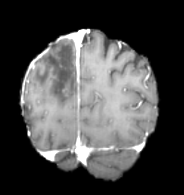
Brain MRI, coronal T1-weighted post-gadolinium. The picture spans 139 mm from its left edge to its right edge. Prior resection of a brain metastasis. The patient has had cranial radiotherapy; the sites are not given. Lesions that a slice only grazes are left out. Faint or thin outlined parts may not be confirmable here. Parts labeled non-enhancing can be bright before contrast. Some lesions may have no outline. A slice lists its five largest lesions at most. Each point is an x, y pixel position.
A resection cavity of 34 × 21 mm lies in the right parieto-occipital region. Position: (62, 70). Enhancement along the surgical cavity, 10 × 8 mm, lies in the right parieto-occipital region. It barely stands out from the surrounding brain here. Location in the picture: (52, 77). Enhancement along the surgical cavity, 8 × 4 mm, lies in the right parieto-occipital region. It is faint on this slice. In the picture: (67, 85).